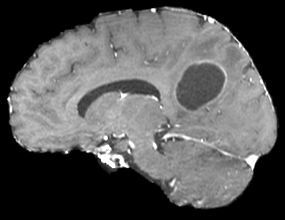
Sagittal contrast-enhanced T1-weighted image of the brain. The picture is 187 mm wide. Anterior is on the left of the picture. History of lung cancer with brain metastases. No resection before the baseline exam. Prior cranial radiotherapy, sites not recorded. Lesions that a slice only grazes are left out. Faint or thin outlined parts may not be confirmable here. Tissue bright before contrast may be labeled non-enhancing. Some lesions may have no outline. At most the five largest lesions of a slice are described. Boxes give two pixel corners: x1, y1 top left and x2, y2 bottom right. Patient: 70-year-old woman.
A largely non-enhancing lesion, 40 × 32 mm, lies in the right parieto-occipital region. In the picture: box x1=173 y1=59 x2=228 y2=113. There is a faint lesion in the right cerebellar hemisphere, measuring 12 × 9 mm. Location in the picture: box x1=187 y1=193 x2=205 y2=205.